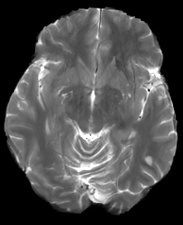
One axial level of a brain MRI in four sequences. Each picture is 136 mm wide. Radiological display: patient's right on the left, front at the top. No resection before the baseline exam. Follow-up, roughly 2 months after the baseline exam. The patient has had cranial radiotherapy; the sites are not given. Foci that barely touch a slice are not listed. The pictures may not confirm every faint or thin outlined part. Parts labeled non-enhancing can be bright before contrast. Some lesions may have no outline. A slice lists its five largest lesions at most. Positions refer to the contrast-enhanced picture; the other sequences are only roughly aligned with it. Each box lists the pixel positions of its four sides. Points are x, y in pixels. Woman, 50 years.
T2-weighted image.
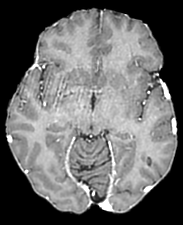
Contrast-enhanced T1-weighted image.
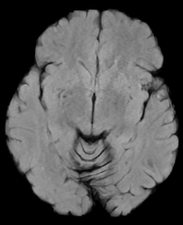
FLAIR image.
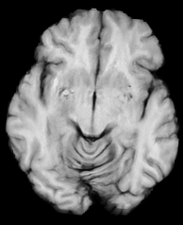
Unenhanced T1-weighted image.
- There is a surgical cavity in the left temporal lobe, 8 × 5 mm on this slice. Position: box left=146, top=156, right=152, bottom=167.
- In the left temporal lobe there is enhancement along the surgical cavity, 5 × 2 mm. No surrounding edema is seen on this slice. Position: (146, 166).
- Enhancement along the surgical cavity, 3 mm, lies in the left temporal lobe. Its enhancement is faint at this level. There is no edema around it at this level. Position: box left=147, top=154, right=150, bottom=157.